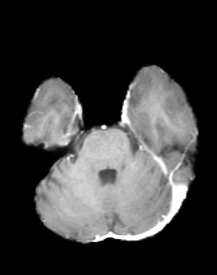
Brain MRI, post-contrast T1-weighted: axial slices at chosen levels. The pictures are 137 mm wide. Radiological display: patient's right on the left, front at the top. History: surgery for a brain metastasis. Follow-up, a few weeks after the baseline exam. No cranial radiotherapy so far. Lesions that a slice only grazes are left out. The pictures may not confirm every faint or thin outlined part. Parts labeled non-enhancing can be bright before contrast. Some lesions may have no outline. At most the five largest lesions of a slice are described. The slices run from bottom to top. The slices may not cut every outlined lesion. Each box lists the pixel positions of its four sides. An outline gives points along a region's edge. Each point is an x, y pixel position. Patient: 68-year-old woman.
Slice 1: No metastasis is outlined at this level.
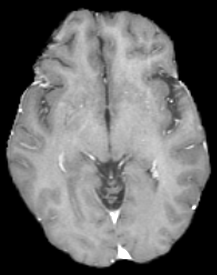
Slice 2: Faint lesion in the paramedian frontal region, 7 × 3 mm, box left=94, top=67, right=99, bottom=77.
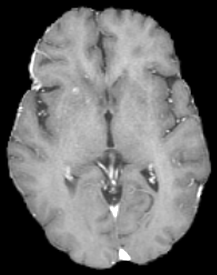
Slice 3: Lesion in the right deep gray matter, 6 × 5 mm, box left=71, top=86, right=79, bottom=94.
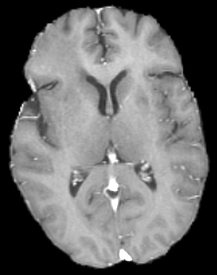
Slice 4: No metastasis recorded here.
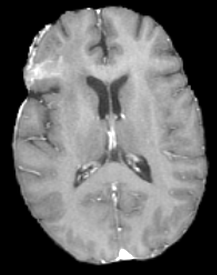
Slice 5: Enhancing tissue at the cavity margin in the right frontal lobe, 26 × 13 mm in two parts, parts at outline (58, 73) (62, 73) (63, 78) (60, 79) (58, 78) (43, 79) (42, 81) (38, 81) (36, 79) (31, 84) (30, 82) (30, 78) (33, 79) (39, 76) (45, 76) (47, 74) (57, 74) and box left=59, top=55, right=63, bottom=62; enhancing tissue at the cavity margin in the right frontal lobe, 2 mm, box left=35, top=63, right=38, bottom=65; surgical cavity in the right frontal lobe, 26 × 15 mm; box left=28, top=53, right=67, bottom=79.
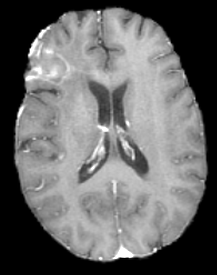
Slice 6: Enhancement along the surgical cavity in the right frontal lobe, 30 × 27 mm in two parts, parts at outline (63, 59) (70, 63) (71, 69) (70, 77) (62, 85) (54, 86) (50, 84) (49, 81) (42, 81) (41, 79) (33, 79) (31, 82) (27, 82) (26, 77) (31, 72) (32, 69) (35, 69) (39, 73) (51, 77) (56, 77) (58, 74) (65, 74) (66, 70) (69, 68) (67, 67) (66, 63), with a gap at outline (52, 78) (61, 78) (61, 82) (54, 82) and box left=35, top=47, right=54, bottom=58; surgical cavity in the right frontal lobe, 25 × 20 mm; box left=30, top=50, right=69, bottom=82.
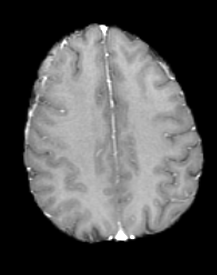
Slice 7: No metastasis recorded here.
{"metastases": "2, total 0.11 mL", "largest by volume": "6 × 5 mm in the right deep gray matter", "cavity": "in the right frontal lobe, 26 × 15 mm, with 2.2 mL of enhancing tissue at its margin"}